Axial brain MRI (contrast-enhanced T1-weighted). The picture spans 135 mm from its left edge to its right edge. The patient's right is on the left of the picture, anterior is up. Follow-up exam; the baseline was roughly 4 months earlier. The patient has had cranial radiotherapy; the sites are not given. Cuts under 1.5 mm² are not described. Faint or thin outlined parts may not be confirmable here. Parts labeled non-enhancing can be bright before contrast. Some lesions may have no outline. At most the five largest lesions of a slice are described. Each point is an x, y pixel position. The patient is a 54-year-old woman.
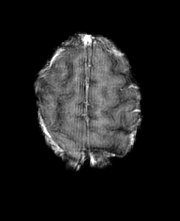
This slice shows three metastases. There is a thin, surface-based enhancing metastasis over the right frontoparietal region, measuring 37 mm long and up to 5 mm thick. Position: (48, 136). There is a plaque-like enhancing deposit over the right frontal region, measuring 19 × 6 mm. Position: (57, 54). A plaque-like enhancing deposit, 28 × 8 mm, lies over the left frontal region. Location in the picture: (120, 57).